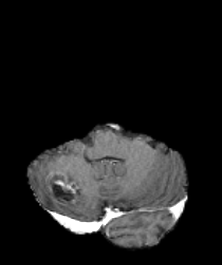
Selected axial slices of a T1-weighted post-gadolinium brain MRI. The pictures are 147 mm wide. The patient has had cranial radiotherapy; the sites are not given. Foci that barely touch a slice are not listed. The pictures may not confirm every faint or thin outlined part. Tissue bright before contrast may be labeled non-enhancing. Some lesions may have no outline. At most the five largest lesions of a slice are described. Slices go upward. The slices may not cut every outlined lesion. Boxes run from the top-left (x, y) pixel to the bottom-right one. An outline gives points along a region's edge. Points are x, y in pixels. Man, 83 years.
Slice 1: Enhancing tissue at the cavity margin in the right cerebellar hemisphere, 22 × 12 mm in two parts, parts at outline 52,171 63,172 68,177 68,181 67,182 64,180 65,178 63,176 56,175 51,179 49,179 46,182 45,179 47,178 49,172 and outline 60,182 64,182 67,185 68,185 70,183 76,183 76,185 74,185 72,187 74,189 76,189 76,193 72,193 69,190 67,190 66,189 66,190 63,190 63,187 62,186 60,186; surgical cavity in the right cerebellar hemisphere, 24 × 17 mm; outline 55,174 65,176 65,180 68,185 62,182 61,182 60,184 65,190 68,189 75,193 74,195 78,198 76,203 62,205 54,198 50,197 49,179.
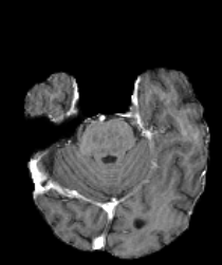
Slice 2: No metastasis recorded here.
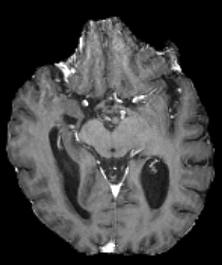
Slice 3: No metastasis recorded here.
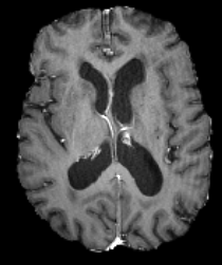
Slice 4: No metastasis is outlined at this level.
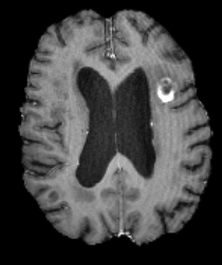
Slice 5: Enhancing metastasis in the left frontal lobe, 18 × 13 mm, outline 163,77 171,78 177,85 174,99 166,103 157,97 156,92 157,84; surgical cavity in the right parietal lobe, 13 × 9 mm; outline 53,190 56,190 59,195 59,200 52,205 42,204 41,200 44,199 45,195 52,192.
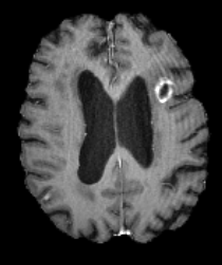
Slice 6: Enhancing tissue at the cavity margin in the right parietal lobe, 4 mm, box (44, 194) to (49, 200); enhancing metastasis in the left frontal lobe, 18 × 14 mm, outline 161,77 171,78 175,83 174,94 172,96 172,99 165,103 159,102 155,98 154,92 155,84 158,81 158,79; surgical cavity in the right parietal lobe, 13 × 9 mm; outline 50,192 55,192 60,197 59,203 53,205 42,204 42,201 47,199.
{"metastasis": "single, 18 × 13 mm in the left frontal lobe, 1.9 mL", "cavity": "in the right cerebellar hemisphere, 25 × 16 mm, with 0.86 mL of enhancing tissue at its margin", "cavity 2": "in the right parietal lobe, 13 × 9 mm, with 0.03 mL of enhancing tissue at its margin"}